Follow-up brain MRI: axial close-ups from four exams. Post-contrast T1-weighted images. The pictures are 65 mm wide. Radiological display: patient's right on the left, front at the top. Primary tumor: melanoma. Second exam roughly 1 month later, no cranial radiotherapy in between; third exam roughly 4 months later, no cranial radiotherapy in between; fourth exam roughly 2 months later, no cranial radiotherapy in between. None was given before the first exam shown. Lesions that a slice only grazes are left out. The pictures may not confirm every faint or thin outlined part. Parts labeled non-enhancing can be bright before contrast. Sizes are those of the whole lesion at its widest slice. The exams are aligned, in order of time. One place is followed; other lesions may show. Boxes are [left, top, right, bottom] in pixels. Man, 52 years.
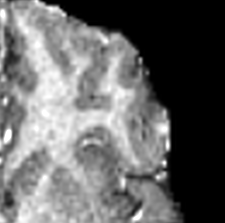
First exam: 5 mm, 0.01 mL, box [156, 122, 171, 132].
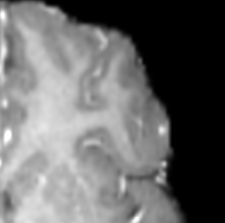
Second exam: 3 mm, 0.01 mL, box [159, 123, 166, 132].
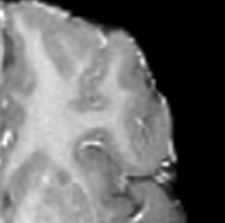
Third exam: no lesion outlined at this place.
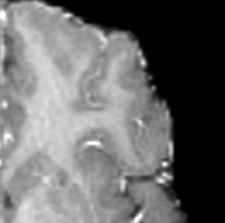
Fourth exam: no lesion outlined at this place.
Findings: Target: a metastasis at the surface of the left frontal lobe. On the second exam, it measures 3 mm, previously 5 mm (volume 0.01 to 0.01 mL). On the third exam, it has no outline now; it measured 3 mm. On the fourth exam, it still has no outline.
Impression: Lesion at the surface of the left frontal lobe: no longer outlined.